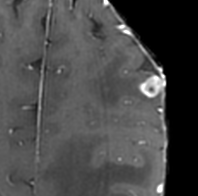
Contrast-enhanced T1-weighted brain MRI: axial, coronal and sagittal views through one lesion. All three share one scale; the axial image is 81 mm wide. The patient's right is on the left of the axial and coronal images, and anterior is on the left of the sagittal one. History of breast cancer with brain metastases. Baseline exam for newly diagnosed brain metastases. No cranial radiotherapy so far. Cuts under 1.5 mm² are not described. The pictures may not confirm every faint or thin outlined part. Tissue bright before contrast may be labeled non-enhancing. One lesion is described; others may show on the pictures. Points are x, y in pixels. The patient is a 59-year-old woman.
Axial: 10 × 10 mm, (151, 86).
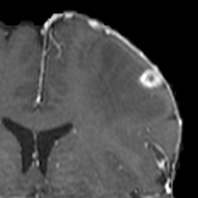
Coronal: 10 × 9 mm, (150, 78).
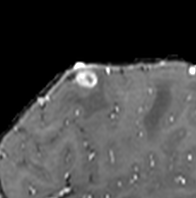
Sagittal: 10 × 8 mm, (87, 78).
There is an enhancing nodule in the left frontal lobe. Overall size: 10 × 10 mm axially, 8 mm craniocaudally; volume 0.37 mL.